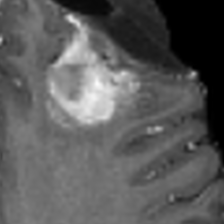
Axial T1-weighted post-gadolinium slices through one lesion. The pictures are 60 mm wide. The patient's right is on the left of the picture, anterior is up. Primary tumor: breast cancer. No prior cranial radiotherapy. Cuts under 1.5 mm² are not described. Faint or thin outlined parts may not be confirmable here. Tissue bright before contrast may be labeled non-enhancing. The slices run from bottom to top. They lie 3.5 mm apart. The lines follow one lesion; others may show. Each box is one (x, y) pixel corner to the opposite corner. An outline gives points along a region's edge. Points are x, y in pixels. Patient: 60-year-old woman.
Slice 1: the lesion has no outline here.
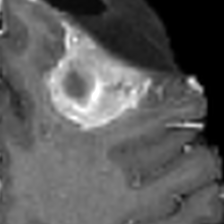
Slice 2: 3 mm, box (131, 102) to (140, 111).
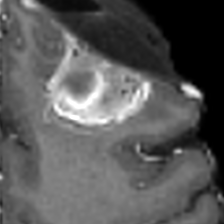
Slice 3: 15 mm long and up to 3 mm thick, outline 146,84 150,84 150,98 143,103 137,116 127,119 123,124 112,124 115,116 119,116 137,101.
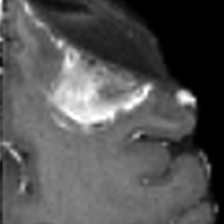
Slice 4: 28 × 23 mm in four parts, largest parts at outline 54,75 59,76 59,82 54,85 54,102 49,104 46,102 46,94 51,91 51,79 and box (62, 49) to (72, 62) and outline 145,82 150,83 150,98 138,109 126,112 113,124 97,124 89,132 85,131 89,124 94,124 105,111 111,111 119,108 123,103 129,102 132,94.
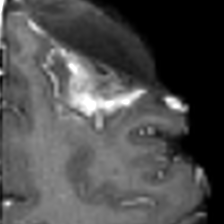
Slice 5: 24 × 16 mm in three parts, parts at outline 66,77 72,78 72,89 81,100 104,103 112,111 107,111 100,117 88,117 81,111 70,115 67,109 61,109 59,104 64,96 and box (64, 51) to (80, 72) and box (116, 90) to (143, 109).
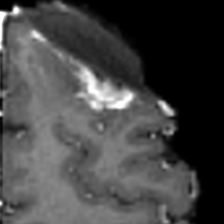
Slice 6: 16 mm long and up to 5 mm thick, box (80, 67) to (132, 109).
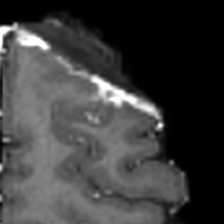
Slice 7: 9 × 5 mm, box (98, 82) to (129, 104).
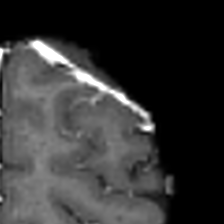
Slice 8: the lesion has no outline here.
{"lesion": "enhancement along the surgical cavity in the left frontal lobe", "size": "28 mm in the axial plane and 20 mm in height, 1.1 mL"}